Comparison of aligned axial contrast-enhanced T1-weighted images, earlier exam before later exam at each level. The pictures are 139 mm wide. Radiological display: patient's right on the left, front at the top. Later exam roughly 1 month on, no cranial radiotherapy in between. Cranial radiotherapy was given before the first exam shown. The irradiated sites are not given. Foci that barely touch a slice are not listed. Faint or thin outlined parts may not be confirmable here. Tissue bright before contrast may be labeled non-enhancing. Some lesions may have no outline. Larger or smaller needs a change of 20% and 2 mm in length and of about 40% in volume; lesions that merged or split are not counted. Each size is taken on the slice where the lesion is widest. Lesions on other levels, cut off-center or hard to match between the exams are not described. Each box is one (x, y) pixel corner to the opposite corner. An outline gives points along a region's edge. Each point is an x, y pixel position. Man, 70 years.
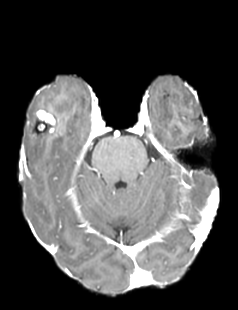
Level 1, earlier: lesion in the right temporal lobe, 21 mm, outline 41,109 50,111 55,115 56,132 49,142 45,143 42,141 36,145 32,141 32,129 33,128 38,131 38,125 44,123 44,129 45,130 48,126 43,121 35,121 35,113.
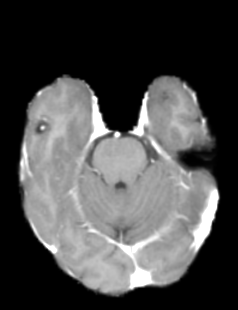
Level 1, later: the lesion in the right temporal lobe has a volume of 0.04 mL, previously 2.0 mL, parts at box (39, 125) to (46, 131) and box (43, 117) to (47, 121).
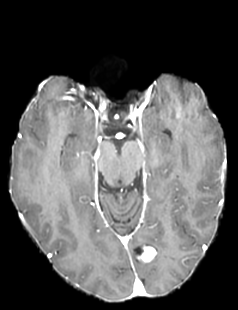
Level 2, earlier: lesion near the tentorium on the left, 15 mm, outline 145,243 158,249 158,254 153,261 149,263 144,263 137,259 137,255 139,255 142,252 142,247.
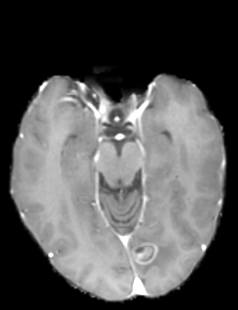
Level 2, later: the lesion near the tentorium on the left measures 16 mm against 15 mm before (volume 1.4 to 1.3 mL), outline 144,242 156,243 158,247 157,256 150,265 139,265 134,259 136,248.
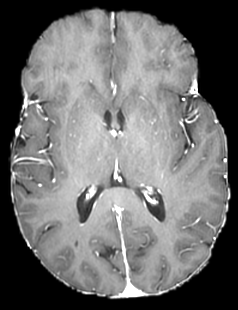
Level 3, earlier: lesion in the right frontal lobe, 4 mm, box (23, 111) to (29, 116).
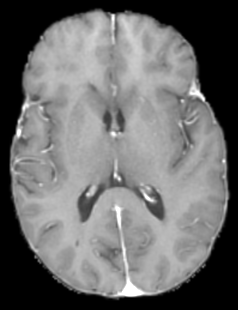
Level 3, later: the lesion in the right frontal lobe measures 2 mm, previously 4 mm (volume 0.01 to 0.006 mL), box (25, 115) to (29, 117).
Lesions described: three.